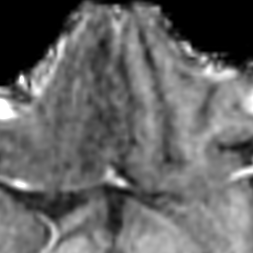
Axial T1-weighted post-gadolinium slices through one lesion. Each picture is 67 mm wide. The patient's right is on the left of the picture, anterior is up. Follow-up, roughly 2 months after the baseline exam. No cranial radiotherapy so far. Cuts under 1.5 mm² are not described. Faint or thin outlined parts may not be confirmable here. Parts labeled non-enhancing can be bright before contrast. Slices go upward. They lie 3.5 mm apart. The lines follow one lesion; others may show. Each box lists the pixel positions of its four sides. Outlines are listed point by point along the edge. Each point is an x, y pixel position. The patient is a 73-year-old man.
Slice 1: the lesion has no outline here.
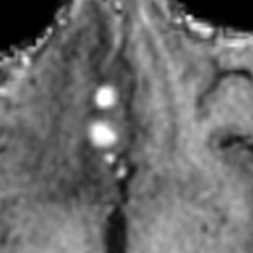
Slice 2: 16 × 9 mm in two parts, parts at outline (93, 120) (110, 121) (118, 130) (118, 140) (108, 147) (92, 144) (86, 129) and outline (100, 86) (113, 87) (118, 96) (115, 106) (108, 110) (96, 109) (91, 99).
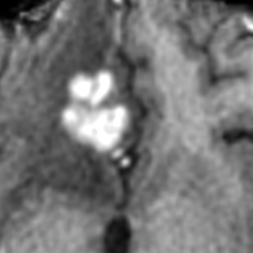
Slice 3: 22 × 18 mm, outline (97, 73) (109, 73) (115, 79) (115, 99) (131, 114) (123, 138) (106, 152) (79, 141) (62, 124) (62, 111) (70, 104) (70, 82) (78, 75).
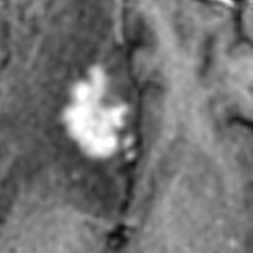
Slice 4: 25 × 18 mm, outline (95, 64) (104, 68) (110, 89) (132, 109) (118, 133) (118, 150) (106, 161) (84, 154) (61, 119) (70, 102) (70, 87).
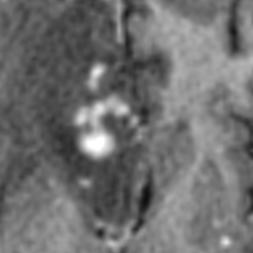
Slice 5: 25 × 16 mm, outline (92, 65) (105, 67) (105, 78) (99, 85) (100, 92) (117, 94) (131, 108) (129, 114) (112, 118) (108, 122) (107, 125) (115, 137) (115, 151) (103, 160) (93, 160) (82, 153) (78, 146) (78, 131) (73, 125) (73, 116) (78, 108) (93, 98) (93, 95) (83, 87).
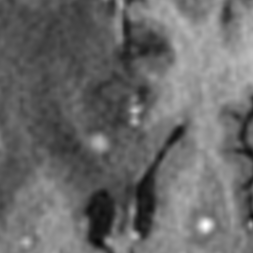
Slice 6: 4 mm, box left=92, top=137, right=105, bottom=147.
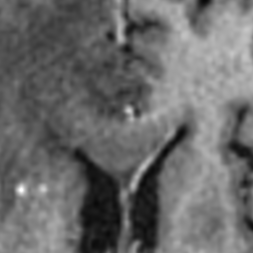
Slice 7: the lesion has no outline here.
- The images show a metastasis in the right cerebral hemisphere.
- Overall size: 25 × 18 mm axially, 18 mm craniocaudally; volume 2.9 mL.